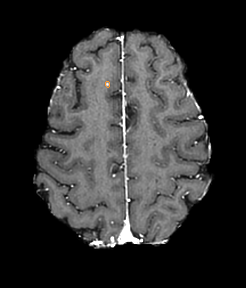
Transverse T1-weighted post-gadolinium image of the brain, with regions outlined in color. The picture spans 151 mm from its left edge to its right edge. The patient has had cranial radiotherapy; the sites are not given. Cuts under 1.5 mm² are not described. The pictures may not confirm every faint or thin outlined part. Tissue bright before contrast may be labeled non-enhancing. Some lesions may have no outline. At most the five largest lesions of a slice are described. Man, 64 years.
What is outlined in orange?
In the right frontal lobe there is an enhancing metastasis, 3 mm.